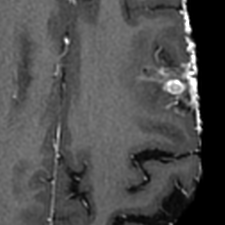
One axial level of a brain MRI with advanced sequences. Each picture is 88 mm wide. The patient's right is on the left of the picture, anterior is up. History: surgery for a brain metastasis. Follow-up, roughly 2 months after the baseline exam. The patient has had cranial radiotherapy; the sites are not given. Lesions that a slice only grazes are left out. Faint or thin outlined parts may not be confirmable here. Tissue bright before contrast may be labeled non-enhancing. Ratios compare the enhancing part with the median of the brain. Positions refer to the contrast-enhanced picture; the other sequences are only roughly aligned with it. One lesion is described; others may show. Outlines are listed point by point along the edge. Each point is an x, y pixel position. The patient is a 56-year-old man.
T1-weighted post-gadolinium image.
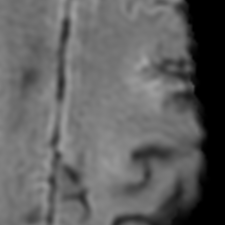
Diffusion-weighted image.
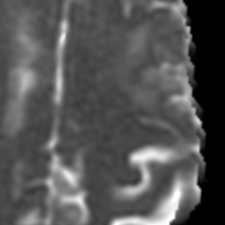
ADC map.
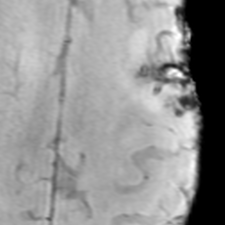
Susceptibility-weighted image.
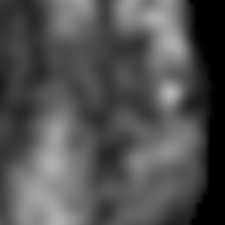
ASL perfusion image.
Enhancing tissue at the cavity margin in the left frontal lobe measures 24 mm long and up to 9 mm thick. In the picture: outline 180,64 190,64 196,79 194,101 190,105 163,91 159,83 137,79 138,76 153,76 160,67 166,67 180,75 183,72. The ADC of the enhancing part is about 1.4 times that of brain. The ASL signal of the enhancing part is about 1.2 times that of brain.